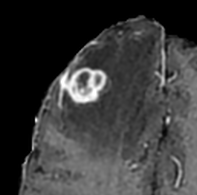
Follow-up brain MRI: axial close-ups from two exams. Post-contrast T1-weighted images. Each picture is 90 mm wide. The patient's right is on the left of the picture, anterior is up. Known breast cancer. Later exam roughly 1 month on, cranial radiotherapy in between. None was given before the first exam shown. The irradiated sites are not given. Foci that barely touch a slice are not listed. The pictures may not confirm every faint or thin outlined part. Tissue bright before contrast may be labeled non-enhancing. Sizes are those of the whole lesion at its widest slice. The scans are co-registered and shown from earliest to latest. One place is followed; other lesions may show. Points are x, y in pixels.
First exam: 20 × 17 mm, 2.8 mL, (84, 86).
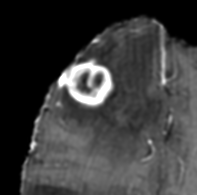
Second exam: 23 × 21 mm, 4.5 mL, (89, 84).
The images follow a metastasis in the right frontal lobe. On the second exam, it measures 23 mm, previously 20 mm (volume 2.8 to 4.5 mL).